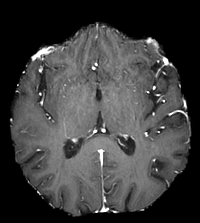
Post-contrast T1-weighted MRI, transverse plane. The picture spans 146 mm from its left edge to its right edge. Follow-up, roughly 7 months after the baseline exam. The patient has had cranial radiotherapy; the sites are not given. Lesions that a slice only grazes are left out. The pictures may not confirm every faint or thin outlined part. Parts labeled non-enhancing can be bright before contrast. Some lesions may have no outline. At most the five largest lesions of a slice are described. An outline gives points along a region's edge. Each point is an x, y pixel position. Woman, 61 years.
- A sheet-like enhancing lesion over the left frontal region measures 12 mm long and up to 4 mm thick. Position: outline (150, 37) (153, 39) (156, 39) (159, 44) (159, 49) (155, 49) (155, 47) (152, 45) (153, 43) (151, 42) (150, 43) (146, 42) (146, 39).